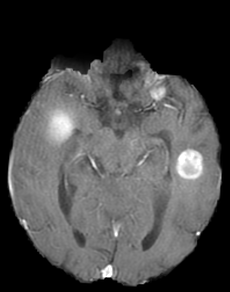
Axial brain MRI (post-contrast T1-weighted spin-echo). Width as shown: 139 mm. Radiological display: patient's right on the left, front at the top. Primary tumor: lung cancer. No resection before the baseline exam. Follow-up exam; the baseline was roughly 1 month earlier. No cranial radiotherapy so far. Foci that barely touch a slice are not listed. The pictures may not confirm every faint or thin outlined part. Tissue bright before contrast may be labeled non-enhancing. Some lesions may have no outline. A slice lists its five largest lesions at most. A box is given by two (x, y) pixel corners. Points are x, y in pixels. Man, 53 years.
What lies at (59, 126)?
There is a lesion in the right temporal lobe, measuring 22 × 19 mm. It has a part labeled non-enhancing.
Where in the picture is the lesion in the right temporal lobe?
Box (45, 109)-(75, 146).
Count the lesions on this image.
Three: 22 × 19 mm in the right temporal lobe, 10 × 9 mm in the left frontotemporal region and 19 × 18 mm in the left temporal lobe.